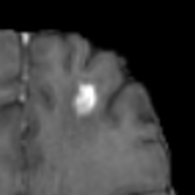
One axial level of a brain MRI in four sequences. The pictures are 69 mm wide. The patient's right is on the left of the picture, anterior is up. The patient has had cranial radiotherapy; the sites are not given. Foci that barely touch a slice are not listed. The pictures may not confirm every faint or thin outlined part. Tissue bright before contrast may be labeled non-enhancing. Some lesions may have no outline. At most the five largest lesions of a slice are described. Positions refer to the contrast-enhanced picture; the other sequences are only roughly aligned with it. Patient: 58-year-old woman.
T1-weighted post-gadolinium image.
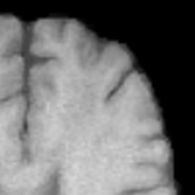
Unenhanced T1-weighted image.
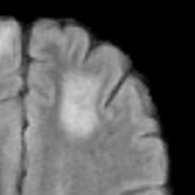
T2 FLAIR image.
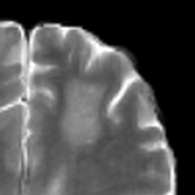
T2-weighted image.
- In the left frontal lobe there is an enhancing metastasis, 14 × 10 mm. T2/FLAIR-bright signal around it, in keeping with edema, spans 23 × 16 mm.